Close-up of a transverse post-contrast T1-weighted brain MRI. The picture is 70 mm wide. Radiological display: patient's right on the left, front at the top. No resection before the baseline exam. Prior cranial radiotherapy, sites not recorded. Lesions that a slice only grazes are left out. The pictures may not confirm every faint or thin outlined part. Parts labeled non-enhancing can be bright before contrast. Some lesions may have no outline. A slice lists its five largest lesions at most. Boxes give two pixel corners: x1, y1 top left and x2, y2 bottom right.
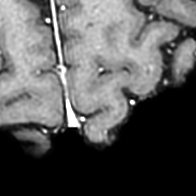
Enhancement along the surgical cavity, 3 mm, lies in the left frontoparietal region. Position: box x1=148 y1=65 x2=154 y2=72.